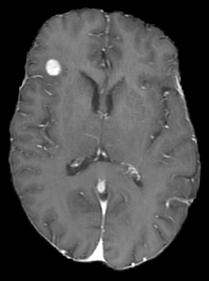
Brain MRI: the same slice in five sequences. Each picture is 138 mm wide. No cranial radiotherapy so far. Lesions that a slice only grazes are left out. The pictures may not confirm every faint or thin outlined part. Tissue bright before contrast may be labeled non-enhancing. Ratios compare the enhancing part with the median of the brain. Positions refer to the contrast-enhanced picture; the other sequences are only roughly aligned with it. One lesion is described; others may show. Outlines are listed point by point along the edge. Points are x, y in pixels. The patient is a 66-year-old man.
Contrast-enhanced T1-weighted image.
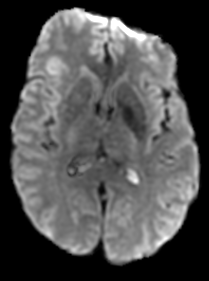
Diffusion-weighted image.
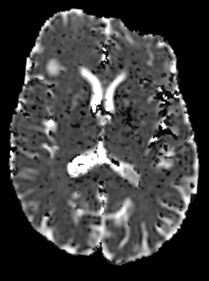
ADC map.
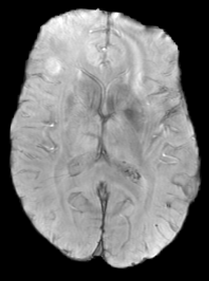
Susceptibility-weighted image.
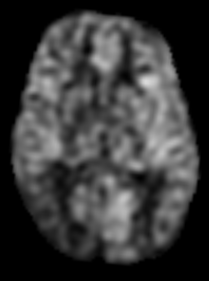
ASL perfusion image.
Findings: A metastasis in the right frontal lobe measures 13 × 12 mm. It is partly non-enhancing. In the picture: outline (50, 58) (56, 58) (60, 61) (62, 65) (62, 72) (60, 76) (48, 76) (47, 75) (44, 64). The ADC of the enhancing part is about 1.8 times that of brain. There is no marked susceptibility signal loss in it. The ASL signal of the enhancing part is about 1.3 times that of brain.